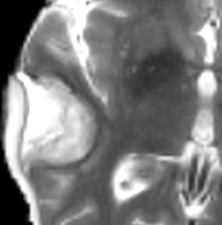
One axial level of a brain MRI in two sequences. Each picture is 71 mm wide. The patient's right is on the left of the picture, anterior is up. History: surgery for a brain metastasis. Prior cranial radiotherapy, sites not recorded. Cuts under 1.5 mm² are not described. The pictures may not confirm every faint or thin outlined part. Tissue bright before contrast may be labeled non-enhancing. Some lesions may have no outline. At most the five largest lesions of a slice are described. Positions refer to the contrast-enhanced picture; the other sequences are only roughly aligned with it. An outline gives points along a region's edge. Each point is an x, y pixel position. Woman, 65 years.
T2-weighted image.
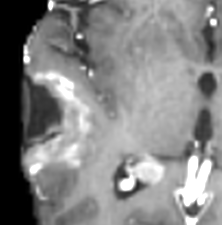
T1-weighted post-gadolinium image.
Postoperative cavity in the right temporoparietal region, 35 × 25 mm. T2/FLAIR-bright signal of 10 × 7 mm, edema or treatment change, borders it. Position: outline 39,69 57,69 73,78 76,89 93,105 95,132 82,150 79,165 68,165 56,154 31,176 23,152 32,123 30,78. In the right cerebral hemisphere there is an enhancing lesion, 14 × 10 mm. Position: outline 145,154 157,156 167,166 160,184 133,182 125,172.